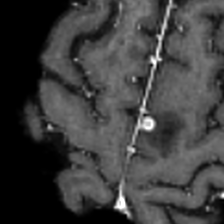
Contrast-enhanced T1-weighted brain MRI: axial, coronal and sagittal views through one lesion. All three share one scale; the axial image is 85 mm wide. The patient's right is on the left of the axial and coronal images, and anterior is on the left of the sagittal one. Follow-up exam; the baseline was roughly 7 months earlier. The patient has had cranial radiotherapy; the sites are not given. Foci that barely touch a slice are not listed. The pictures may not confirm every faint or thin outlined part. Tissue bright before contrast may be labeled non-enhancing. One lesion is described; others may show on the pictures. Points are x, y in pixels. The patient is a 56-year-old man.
Axial: 7 × 7 mm, (148, 124).
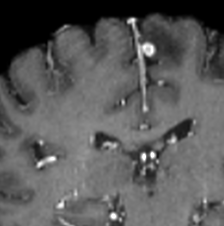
Coronal: 7 × 7 mm, (147, 48).
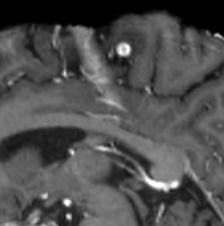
Sagittal: 7 × 7 mm, (123, 48).
The images show a metastasis in the paramedian frontal region. It measures 7 × 7 mm in the axial plane and 7 mm in total height, with a volume of 0.11 mL.